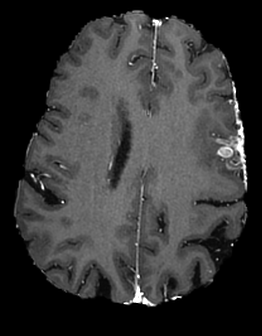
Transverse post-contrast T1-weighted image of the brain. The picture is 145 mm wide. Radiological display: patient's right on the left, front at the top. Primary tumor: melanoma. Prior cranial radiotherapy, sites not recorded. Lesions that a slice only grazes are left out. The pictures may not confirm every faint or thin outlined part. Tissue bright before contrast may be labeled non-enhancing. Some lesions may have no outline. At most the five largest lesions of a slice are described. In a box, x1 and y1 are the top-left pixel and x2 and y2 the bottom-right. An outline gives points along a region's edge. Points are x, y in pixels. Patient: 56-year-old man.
- Postoperative cavity in the left frontal lobe, 7 × 4 mm. Position: outline 235,151 238,151 241,155 239,157 237,163 233,163 231,158.
- A faint lesion in the left parietal lobe measures 2 mm. Position: box x1=208 y1=270 x2=212 y2=273.
- In the left frontal lobe there is enhancement along the surgical cavity, 21 × 16 mm. Location in the picture: outline 230,136 238,136 242,142 241,153 237,151 232,158 232,161 234,163 239,160 241,162 240,169 238,170 228,170 226,168 226,162 228,162 229,160 223,159 217,155 217,150 222,146 220,144 217,144 216,139 222,139 226,141 228,140.